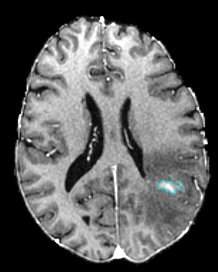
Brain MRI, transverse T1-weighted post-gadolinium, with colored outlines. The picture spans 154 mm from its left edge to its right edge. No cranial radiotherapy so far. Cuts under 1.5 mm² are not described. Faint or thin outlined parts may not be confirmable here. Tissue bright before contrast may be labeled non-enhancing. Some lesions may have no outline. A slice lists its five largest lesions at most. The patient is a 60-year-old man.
Cyan: tumor.
{"lesion 1": "enhancement along the surgical cavity in the left parietal lobe, 16 × 10 mm"}